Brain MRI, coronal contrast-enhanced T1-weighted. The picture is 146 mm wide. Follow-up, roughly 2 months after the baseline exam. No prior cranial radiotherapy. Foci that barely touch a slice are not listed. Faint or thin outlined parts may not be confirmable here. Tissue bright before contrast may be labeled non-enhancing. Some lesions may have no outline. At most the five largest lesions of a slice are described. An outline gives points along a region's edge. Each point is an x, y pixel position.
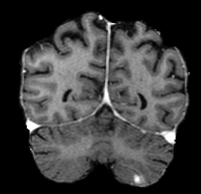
In the left cerebellar hemisphere there is a metastasis, 14 × 8 mm in two parts. It has a part labeled non-enhancing. Position: parts at outline 133,173 140,177 139,183 133,180 and outline 140,164 144,165 145,170 143,176 137,173.